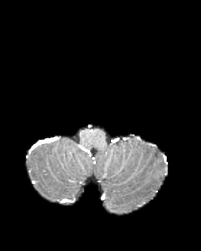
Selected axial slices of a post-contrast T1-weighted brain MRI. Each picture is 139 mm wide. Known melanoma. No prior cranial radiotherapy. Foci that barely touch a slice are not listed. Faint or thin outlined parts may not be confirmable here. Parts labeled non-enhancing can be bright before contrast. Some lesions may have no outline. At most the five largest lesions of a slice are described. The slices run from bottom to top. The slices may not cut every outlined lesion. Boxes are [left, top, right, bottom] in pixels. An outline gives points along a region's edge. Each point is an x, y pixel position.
Slice 1: No lesion marked on this slice.
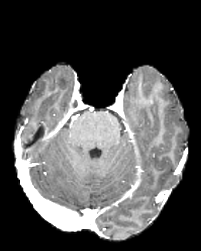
Slice 2: No lesion marked on this slice.
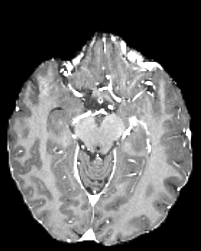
Slice 3: No lesion marked on this slice.
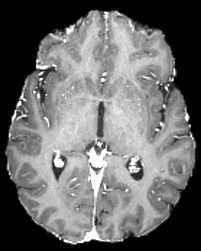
Slice 4: No lesion marked on this slice.
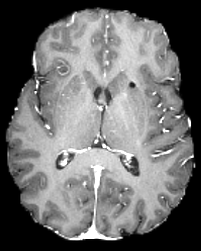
Slice 5: Lesion in the left deep gray matter, 6 × 2 mm, outline 132,80 135,80 135,81 138,84 138,87 135,86 134,83.
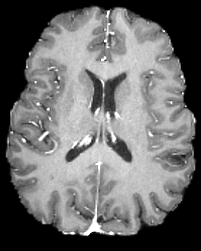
Slice 6: Metastasis in the left fronto-insular region, 3 mm, box [149, 82, 152, 86].
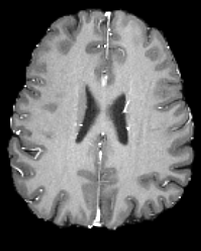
Slice 7: Lesion in the left frontal lobe, 2 mm, box [118, 48, 121, 51].
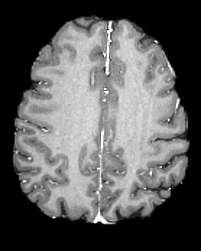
Slice 8: Lesion in the right frontal lobe, 2 mm, box [77, 50, 80, 53].
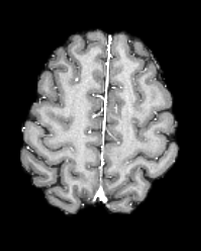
Slice 9: No lesion marked on this slice.
- Outlined metastases on these slices: four.
- The largest by volume lies in the left deep gray matter and measures 6 × 2 mm.